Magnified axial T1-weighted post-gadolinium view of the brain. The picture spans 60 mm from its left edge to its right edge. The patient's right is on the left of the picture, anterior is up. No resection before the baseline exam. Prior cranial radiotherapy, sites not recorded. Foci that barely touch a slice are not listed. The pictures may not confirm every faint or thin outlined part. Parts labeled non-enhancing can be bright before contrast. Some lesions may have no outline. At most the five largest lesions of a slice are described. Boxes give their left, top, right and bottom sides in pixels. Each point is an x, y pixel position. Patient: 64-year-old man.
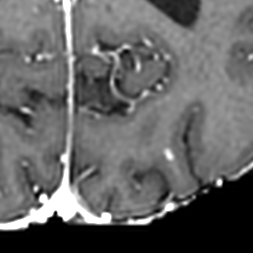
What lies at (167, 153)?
An enhancing metastasis in the left parieto-occipital region measures 4 mm.
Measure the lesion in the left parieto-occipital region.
About 4 mm.